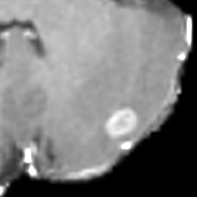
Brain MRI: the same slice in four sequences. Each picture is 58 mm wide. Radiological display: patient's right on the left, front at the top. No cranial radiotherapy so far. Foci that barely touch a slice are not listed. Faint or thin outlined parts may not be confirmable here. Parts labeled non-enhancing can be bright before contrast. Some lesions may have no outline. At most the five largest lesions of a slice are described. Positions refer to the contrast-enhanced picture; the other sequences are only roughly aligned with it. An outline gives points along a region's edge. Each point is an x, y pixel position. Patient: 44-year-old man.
T1-weighted post-gadolinium image.
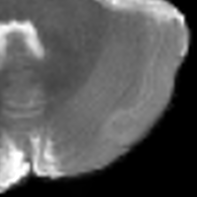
T2-weighted image.
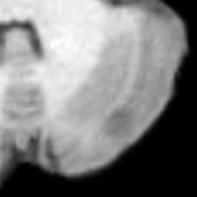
Unenhanced T1-weighted image.
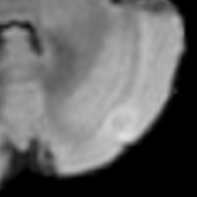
T2 FLAIR image.
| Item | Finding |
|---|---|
| Lesion 1 | metastasis in the left cerebellar hemisphere, 11 × 9 mm, small non-enhancing parts, edema 7 × 3 mm beside it; outline 121,108 131,108 137,112 137,125 126,139 109,139 106,134 106,118 |